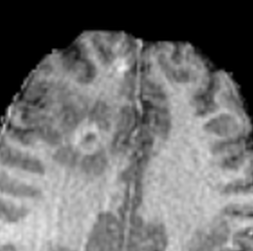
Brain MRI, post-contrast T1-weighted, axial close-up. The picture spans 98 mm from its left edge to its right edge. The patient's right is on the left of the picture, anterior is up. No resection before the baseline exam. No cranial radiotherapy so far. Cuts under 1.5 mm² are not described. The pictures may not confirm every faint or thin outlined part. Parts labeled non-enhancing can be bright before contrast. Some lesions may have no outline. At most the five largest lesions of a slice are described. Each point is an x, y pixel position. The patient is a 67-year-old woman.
In the right frontal lobe there is an enhancing metastasis, 14 × 14 mm. It is partly non-enhancing. In the picture: (87, 139). In the right frontal lobe there is a metastasis, 8 × 7 mm. Position: (120, 66).